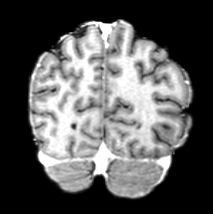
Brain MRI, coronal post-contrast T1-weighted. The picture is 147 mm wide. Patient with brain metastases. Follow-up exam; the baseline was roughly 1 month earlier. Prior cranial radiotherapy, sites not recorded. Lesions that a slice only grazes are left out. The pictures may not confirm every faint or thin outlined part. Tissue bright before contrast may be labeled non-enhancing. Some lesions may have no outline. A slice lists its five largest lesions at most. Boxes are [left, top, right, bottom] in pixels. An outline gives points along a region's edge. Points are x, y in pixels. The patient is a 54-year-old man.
Over the left cerebellar hemisphere there is a thin, surface-based enhancing metastasis, 29 mm from end to end in two parts. Position: parts at box [132, 192, 145, 198] and outline 163,170 166,171 166,174 165,176 163,177 163,180 161,181 159,184 158,184 156,186 153,186 153,184 154,184 157,181 157,180 158,180 160,178 160,174 162,173.